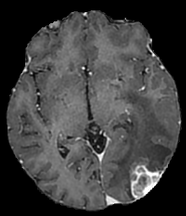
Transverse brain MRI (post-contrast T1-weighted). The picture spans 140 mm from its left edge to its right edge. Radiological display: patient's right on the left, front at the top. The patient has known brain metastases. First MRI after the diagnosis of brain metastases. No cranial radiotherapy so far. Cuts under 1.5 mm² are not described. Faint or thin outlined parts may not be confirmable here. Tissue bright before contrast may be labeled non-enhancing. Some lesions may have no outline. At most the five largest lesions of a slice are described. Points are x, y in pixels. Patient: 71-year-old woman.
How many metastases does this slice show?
One: 41 × 25 mm in the left parieto-occipital region.
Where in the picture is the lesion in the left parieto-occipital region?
(142, 179).
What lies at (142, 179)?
There is an enhancing mass in the left parieto-occipital region, measuring 41 × 25 mm. A non-enhancing core lies within it.